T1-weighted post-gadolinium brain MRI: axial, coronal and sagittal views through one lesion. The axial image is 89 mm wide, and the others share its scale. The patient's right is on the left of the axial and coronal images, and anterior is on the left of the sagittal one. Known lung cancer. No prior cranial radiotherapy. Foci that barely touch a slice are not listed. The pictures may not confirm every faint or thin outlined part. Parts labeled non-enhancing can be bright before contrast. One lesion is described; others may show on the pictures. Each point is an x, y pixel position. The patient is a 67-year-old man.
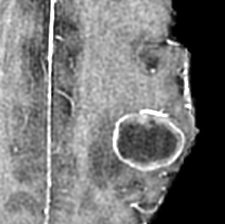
Axial: 30 × 26 mm, (147, 139).
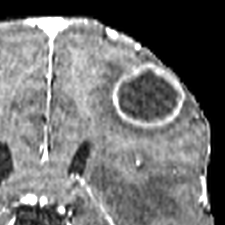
Coronal: 30 × 27 mm, (148, 96).
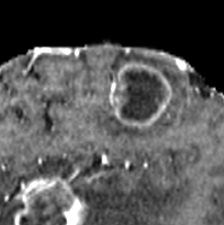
Sagittal: 28 × 26 mm, (140, 94).
- There is a centrally non-enhancing metastasis in the left frontoparietal region.
- It measures 30 × 26 mm in the axial plane and 27 mm in total height, with a volume of 9.3 mL.
- About 48% of the lesion does not enhance.